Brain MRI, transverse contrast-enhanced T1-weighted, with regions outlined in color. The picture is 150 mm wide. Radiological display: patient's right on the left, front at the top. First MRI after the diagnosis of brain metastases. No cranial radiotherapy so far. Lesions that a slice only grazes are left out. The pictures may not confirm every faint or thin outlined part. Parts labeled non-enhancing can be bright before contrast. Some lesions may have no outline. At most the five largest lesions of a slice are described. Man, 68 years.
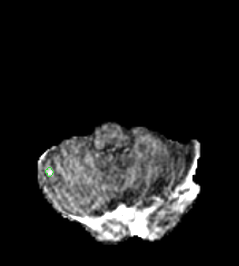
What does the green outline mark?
A metastasis, 5 × 4 mm, lies in the right cerebellar hemisphere.